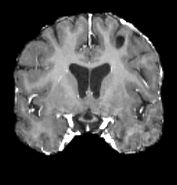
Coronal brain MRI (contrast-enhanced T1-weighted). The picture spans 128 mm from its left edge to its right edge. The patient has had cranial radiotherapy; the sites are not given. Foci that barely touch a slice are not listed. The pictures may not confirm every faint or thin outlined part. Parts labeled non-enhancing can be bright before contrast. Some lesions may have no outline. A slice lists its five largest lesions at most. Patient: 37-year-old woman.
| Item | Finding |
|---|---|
| Cavity | in the left frontal lobe, 10 × 8 mm |